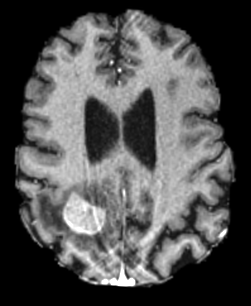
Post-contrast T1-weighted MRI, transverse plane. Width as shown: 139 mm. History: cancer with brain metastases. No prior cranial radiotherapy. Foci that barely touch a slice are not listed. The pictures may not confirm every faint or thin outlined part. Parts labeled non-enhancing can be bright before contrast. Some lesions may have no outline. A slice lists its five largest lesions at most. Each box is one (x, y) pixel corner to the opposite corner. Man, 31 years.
- In the right frontoparietal region there is an enhancing mass, 27 × 22 mm. In the picture: box (62, 193) to (106, 235).